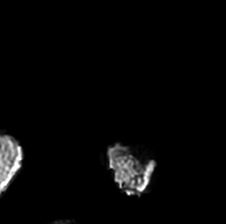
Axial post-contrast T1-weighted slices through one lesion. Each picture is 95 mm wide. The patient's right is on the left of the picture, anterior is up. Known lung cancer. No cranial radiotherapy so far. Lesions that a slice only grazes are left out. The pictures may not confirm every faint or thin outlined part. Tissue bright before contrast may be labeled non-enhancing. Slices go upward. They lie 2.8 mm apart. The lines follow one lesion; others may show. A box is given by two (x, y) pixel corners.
Slice 1: the lesion has no outline here.
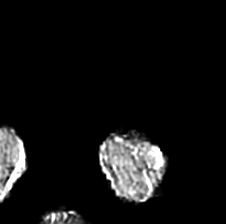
Slice 2: 9 × 6 mm, box (147, 148)-(163, 168).
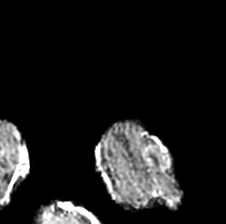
Slice 3: 15 × 10 mm, with a non-enhancing core, box (140, 145)-(171, 173).
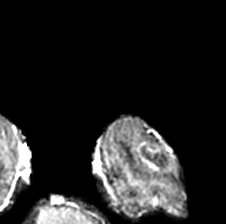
Slice 4: 19 × 12 mm, with a non-enhancing core, box (135, 140)-(175, 173).
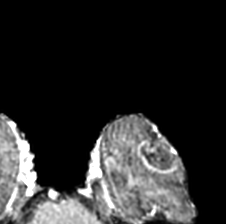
Slice 5: 20 × 14 mm, with a non-enhancing core, box (135, 140)-(177, 175).
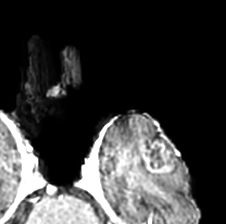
Slice 6: 19 × 15 mm, with a non-enhancing core, box (131, 140)-(175, 173).
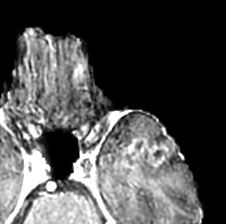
Slice 7: 21 × 15 mm, with a non-enhancing core, box (122, 136)-(170, 170).
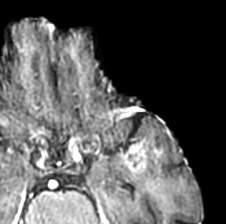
Slice 8: 18 × 13 mm, box (122, 141)-(163, 173).
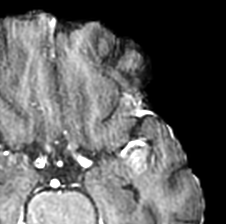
Slice 9: 12 × 10 mm, box (125, 148)-(147, 176).
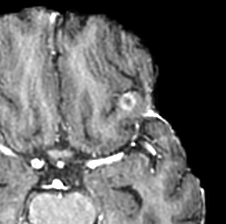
Slice 10: the lesion has no outline here.
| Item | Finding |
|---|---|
| Lesion | enhancing lesion in the left temporal lobe |
| Size | 21 × 15 mm axial, 22 mm high, 3.0 mL |
| Non-enhancing core | 23% |